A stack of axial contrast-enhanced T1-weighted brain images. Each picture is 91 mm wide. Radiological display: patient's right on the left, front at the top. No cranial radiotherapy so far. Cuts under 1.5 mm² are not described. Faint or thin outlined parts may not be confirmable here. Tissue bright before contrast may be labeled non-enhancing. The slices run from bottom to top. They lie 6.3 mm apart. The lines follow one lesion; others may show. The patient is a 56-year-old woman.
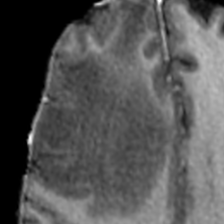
Slice 1: the lesion has no outline here.
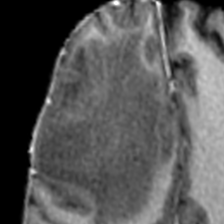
Slice 2: 23 × 4 mm.
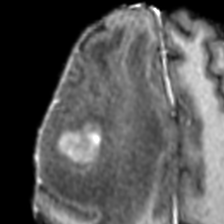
Slice 3: 32 × 26 mm in two parts.
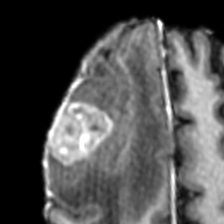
Slice 4: 46 × 26 mm, with a non-enhancing core.
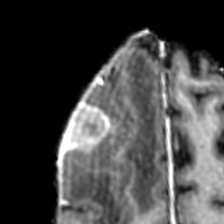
Slice 5: 51 × 19 mm.
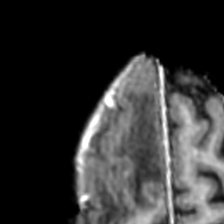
Slice 6: 33 × 6 mm.
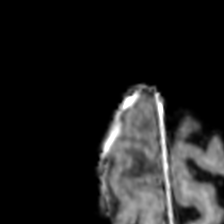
Slice 7: the lesion has no outline here.
The images show an enhancing mass in the right frontal lobe. It measures 51 × 19 mm in the axial plane and 32 mm in total height, with a volume of 8.4 mL.